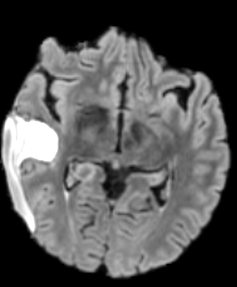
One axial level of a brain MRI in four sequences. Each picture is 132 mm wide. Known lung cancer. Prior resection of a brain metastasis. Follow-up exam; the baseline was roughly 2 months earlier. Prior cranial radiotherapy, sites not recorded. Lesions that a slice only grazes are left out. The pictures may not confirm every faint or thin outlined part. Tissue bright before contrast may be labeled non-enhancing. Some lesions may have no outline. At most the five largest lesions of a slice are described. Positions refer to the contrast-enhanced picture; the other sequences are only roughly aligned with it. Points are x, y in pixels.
T2 FLAIR image.
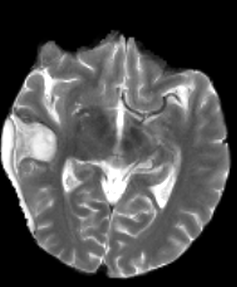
T2-weighted image.
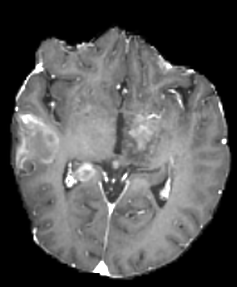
T1-weighted post-gadolinium image.
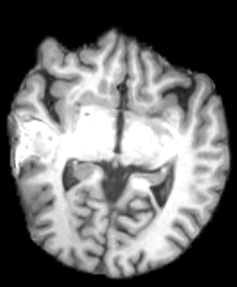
Unenhanced T1-weighted image.
There is a surgical cavity in the right temporoparietal region, 32 × 30 mm on this slice. T2/FLAIR-bright signal of 10 × 3 mm, edema or treatment change, borders it. Position: (34, 138). An enhancing metastasis, 15 × 11 mm, lies in the right cerebral hemisphere. A small part of it does not enhance. In the picture: (86, 171).